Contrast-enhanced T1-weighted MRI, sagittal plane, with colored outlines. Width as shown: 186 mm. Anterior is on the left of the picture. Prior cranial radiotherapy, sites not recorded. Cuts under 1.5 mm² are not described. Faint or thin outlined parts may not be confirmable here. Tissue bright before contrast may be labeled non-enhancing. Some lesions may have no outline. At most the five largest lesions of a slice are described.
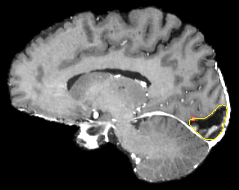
Red: tumor; yellow: surgical cavity.
Findings: Postoperative cavity near the tentorium on the left, 31 × 22 mm. There is enhancing tissue at the cavity margin near the tentorium on the left, measuring 3 mm. It barely stands out from the surrounding brain here.